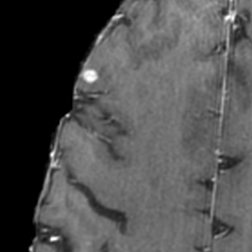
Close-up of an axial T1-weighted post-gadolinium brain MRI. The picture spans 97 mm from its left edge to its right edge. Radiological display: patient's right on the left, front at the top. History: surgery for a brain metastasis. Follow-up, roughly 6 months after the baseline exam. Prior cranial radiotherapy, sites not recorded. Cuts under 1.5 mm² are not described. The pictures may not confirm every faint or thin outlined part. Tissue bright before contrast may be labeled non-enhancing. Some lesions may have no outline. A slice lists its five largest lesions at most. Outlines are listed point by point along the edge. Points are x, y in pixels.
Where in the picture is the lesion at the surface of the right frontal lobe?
Outline 87,67 94,69 100,75 97,82 90,84 81,78 81,70.
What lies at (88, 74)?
An enhancing lesion at the surface of the right frontal lobe measures 8 × 6 mm. A non-enhancing core lies within it.
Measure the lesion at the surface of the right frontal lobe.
About 8 × 6 mm.